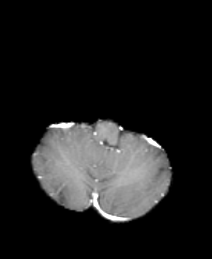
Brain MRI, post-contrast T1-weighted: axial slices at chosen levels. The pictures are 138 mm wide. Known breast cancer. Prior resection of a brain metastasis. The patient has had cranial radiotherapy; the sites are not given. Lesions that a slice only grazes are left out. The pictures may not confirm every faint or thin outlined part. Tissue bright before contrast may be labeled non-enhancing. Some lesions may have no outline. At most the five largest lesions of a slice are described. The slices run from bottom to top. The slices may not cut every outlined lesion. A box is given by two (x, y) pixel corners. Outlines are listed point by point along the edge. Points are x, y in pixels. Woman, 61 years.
Slice 1: No lesion marked on this slice.
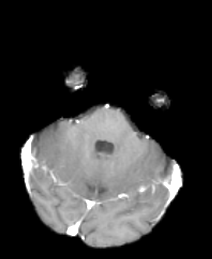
Slice 2: No lesion marked on this slice.
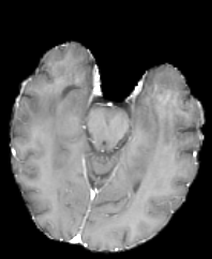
Slice 3: No metastasis recorded here.
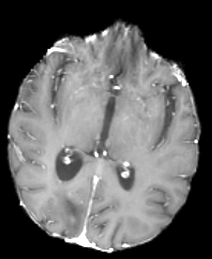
Slice 4: Surgical cavity in the right parieto-occipital region, 14 × 12 mm; box (64, 206)-(82, 225).
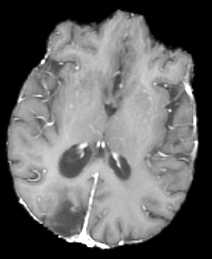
Slice 5: Enhancement along the surgical cavity in the right parieto-occipital region, 13 mm long and up to 4 mm thick, box (67, 193)-(79, 211); surgical cavity in the right parieto-occipital region, 30 × 26 mm; box (46, 193)-(86, 236).
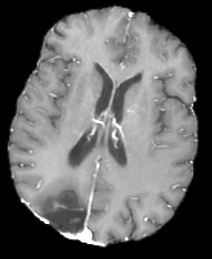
Slice 6: Enhancement along the surgical cavity in the right parieto-occipital region, 9 × 3 mm, box (54, 204)-(67, 208); enhancing tissue at the cavity margin in the right parieto-occipital region, 2 mm, box (79, 208)-(82, 210); surgical cavity in the right parieto-occipital region, 27 × 26 mm; box (45, 195)-(86, 235).
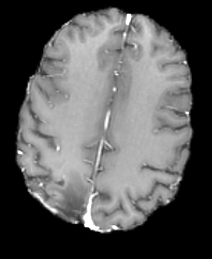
Slice 7: Surgical cavity in the right parieto-occipital region, 7 × 5 mm; box (72, 211)-(82, 218).
Surgical cavity in the right parieto-occipital region, 30 × 26 mm, with 0.42 mL of enhancing tissue at its margin.